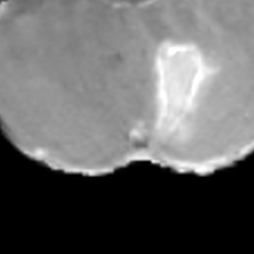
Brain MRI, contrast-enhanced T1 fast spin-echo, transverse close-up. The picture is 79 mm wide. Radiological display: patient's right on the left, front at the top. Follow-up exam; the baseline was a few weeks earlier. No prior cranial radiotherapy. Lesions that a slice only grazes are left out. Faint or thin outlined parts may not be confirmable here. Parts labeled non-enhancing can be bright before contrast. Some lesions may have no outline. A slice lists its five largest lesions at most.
- There is a surgical cavity in the left cerebellar hemisphere, 28 × 13 mm on this slice.
- In the left cerebellar hemisphere there is enhancing tissue at the cavity margin, 32 mm long and up to 7 mm thick.